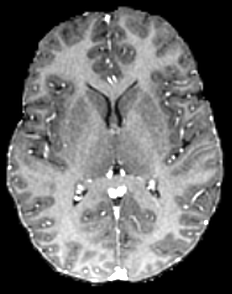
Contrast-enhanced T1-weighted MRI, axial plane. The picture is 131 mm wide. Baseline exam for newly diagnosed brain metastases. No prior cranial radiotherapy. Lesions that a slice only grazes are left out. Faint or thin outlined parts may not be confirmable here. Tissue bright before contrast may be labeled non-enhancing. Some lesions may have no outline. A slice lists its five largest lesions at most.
- In the right temporal lobe there is an enhancing lesion, 2 mm.